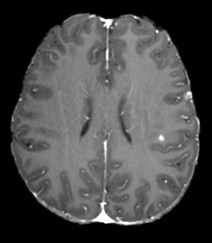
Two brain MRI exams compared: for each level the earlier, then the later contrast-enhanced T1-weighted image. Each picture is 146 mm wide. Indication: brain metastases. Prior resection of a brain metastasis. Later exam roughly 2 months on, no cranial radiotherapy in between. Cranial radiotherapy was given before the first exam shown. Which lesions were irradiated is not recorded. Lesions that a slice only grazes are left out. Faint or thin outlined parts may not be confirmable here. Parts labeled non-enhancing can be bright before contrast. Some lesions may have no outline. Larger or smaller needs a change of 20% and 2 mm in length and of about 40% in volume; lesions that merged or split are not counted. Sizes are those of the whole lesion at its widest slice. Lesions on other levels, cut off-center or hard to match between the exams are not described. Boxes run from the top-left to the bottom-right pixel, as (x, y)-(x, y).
Level 1, earlier: lesion in the left frontal lobe, 6 mm, box (183, 93)-(191, 100); lesion in the left parietal lobe, 6 mm, box (158, 135)-(165, 143); lesion in the right frontal lobe, 4 mm, faint, box (50, 57)-(54, 60).
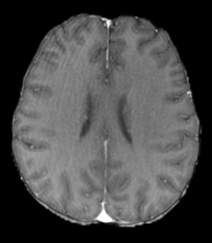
Level 1, later: the lesion in the left frontal lobe is not outlined any more (6 mm before); the lesion in the left parietal lobe has no outline now; it measured 6 mm; the lesion in the right frontal lobe is not outlined any more (4 mm before).
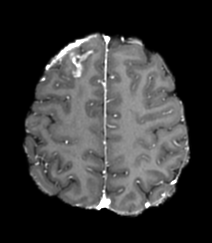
Level 2, earlier: enhancing tissue at the cavity margin in the right frontal lobe, 22 mm.
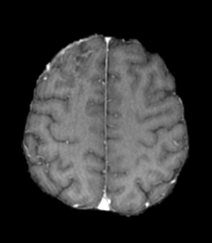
Level 2, later: the enhancing tissue at the cavity margin in the right frontal lobe has a volume of 0.20 mL, previously 0.61 mL.
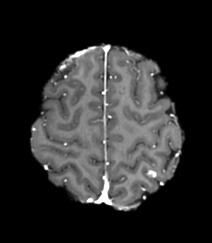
Level 3, earlier: lesion in the left parietal lobe, 8 mm.
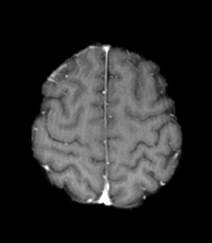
Level 3, later: the lesion in the left parietal lobe has no outline now; it measured 8 mm.
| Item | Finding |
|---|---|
| Changes | four no longer outlined |